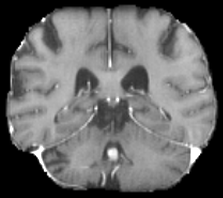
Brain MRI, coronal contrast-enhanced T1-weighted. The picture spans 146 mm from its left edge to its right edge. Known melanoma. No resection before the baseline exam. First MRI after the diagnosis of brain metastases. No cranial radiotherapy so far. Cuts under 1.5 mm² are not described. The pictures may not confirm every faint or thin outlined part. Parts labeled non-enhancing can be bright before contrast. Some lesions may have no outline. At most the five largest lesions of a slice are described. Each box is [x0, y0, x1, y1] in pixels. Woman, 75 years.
Findings: An enhancing nodule near the midline measures 9 × 8 mm. Position: box [107, 147, 118, 161].
Impression: Enhancing metastasis near the midline.